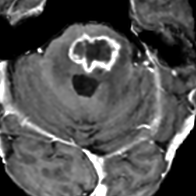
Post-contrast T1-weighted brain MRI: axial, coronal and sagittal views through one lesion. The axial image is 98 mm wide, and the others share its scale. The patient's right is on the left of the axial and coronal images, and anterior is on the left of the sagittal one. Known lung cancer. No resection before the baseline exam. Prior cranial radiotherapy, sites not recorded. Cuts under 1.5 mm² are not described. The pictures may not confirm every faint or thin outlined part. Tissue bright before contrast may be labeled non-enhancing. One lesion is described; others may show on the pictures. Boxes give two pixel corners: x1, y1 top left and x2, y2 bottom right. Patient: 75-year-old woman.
Axial: 27 × 22 mm, box x1=68 y1=32 x2=122 y2=74.
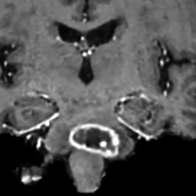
Coronal: 27 × 18 mm, box x1=68 y1=123 x2=121 y2=158.
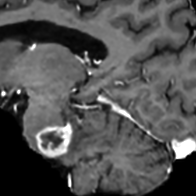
Sagittal: 21 × 18 mm, box x1=36 y1=121 x2=74 y2=158.
- The images show an enhancing metastasis in the brainstem.
- Overall size: 27 × 22 mm axially, 20 mm craniocaudally; volume 4.6 mL.
- About 26% of the lesion does not enhance.